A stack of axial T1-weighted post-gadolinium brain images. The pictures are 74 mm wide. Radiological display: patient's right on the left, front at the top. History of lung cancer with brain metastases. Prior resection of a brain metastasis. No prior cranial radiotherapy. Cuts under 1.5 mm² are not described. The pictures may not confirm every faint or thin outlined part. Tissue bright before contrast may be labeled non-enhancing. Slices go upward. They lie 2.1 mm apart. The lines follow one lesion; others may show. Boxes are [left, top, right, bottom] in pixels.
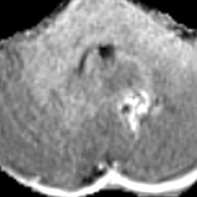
Slice 1: the lesion has no outline here.
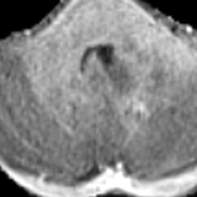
Slice 2: 8 × 5 mm, faint, box [74, 96, 94, 107].
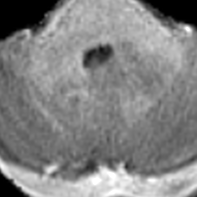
Slice 3: 15 × 11 mm, with a non-enhancing core, box [62, 86, 102, 116].
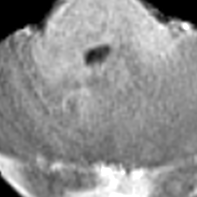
Slice 4: 15 × 14 mm, with a non-enhancing core, box [62, 86, 100, 122].
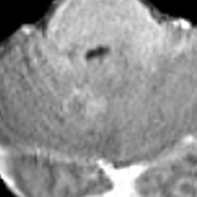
Slice 5: 19 × 15 mm, with a non-enhancing core, box [62, 88, 111, 126].
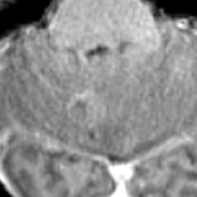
Slice 6: 15 × 15 mm, with a non-enhancing core, box [68, 88, 107, 126].
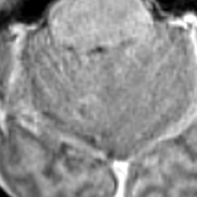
Slice 7: 13 × 10 mm, with a non-enhancing core, box [73, 94, 103, 122].
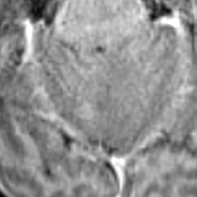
Slice 8: 7 × 6 mm, faint, box [81, 103, 96, 122].
There is a metastasis in the right cerebellar hemisphere. It measures 19 × 15 mm in the axial plane and 14 mm in total height, with a volume of 1.6 mL. About 26% of the lesion does not enhance.